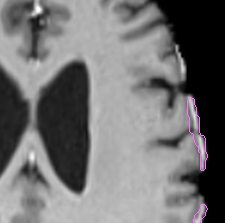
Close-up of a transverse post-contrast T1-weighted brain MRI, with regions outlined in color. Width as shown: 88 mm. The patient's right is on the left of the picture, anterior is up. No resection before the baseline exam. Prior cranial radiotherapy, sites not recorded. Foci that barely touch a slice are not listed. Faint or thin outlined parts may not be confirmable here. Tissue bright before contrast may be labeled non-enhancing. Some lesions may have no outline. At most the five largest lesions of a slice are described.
Magenta: tumor.
Findings: A sheet-like enhancing lesion, 28 mm long and up to 4 mm thick, lies over the left frontoparietal region. Over the left cerebral hemisphere there is a sheet-like enhancing lesion, 8 × 3 mm in the part shown.